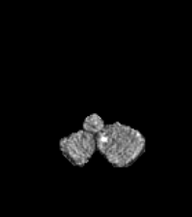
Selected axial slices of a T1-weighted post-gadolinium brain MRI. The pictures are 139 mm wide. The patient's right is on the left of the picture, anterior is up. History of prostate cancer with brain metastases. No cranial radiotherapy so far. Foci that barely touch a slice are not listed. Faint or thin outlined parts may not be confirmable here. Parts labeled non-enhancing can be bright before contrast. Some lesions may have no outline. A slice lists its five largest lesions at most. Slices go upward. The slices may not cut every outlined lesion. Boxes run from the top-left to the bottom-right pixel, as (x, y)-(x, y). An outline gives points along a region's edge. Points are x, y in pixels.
Slice 1: Metastasis in the left medial cerebellum, 7 × 6 mm, outline (101, 135) (105, 137) (108, 137) (108, 142) (101, 142) (100, 141).
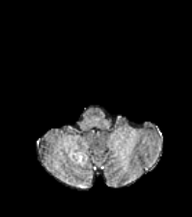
Slice 2: Metastatic lesion in the right cerebellar hemisphere, 14 × 11 mm, outline (71, 152) (84, 152) (89, 157) (89, 160) (86, 162) (84, 166) (79, 166) (78, 164) (70, 160).
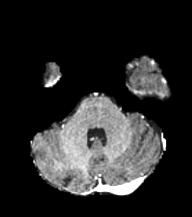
Slice 3: Metastatic lesion in the right cerebellar hemisphere, 11 × 6 mm, outline (77, 154) (84, 155) (87, 157) (87, 159) (89, 160) (89, 163) (87, 164) (87, 166) (84, 166) (84, 163) (86, 162) (84, 159) (82, 157) (79, 157) (78, 158) (76, 157).
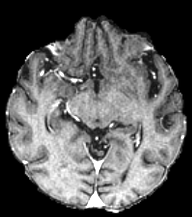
Slice 4: No lesion marked on this slice.
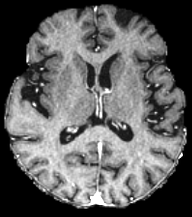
Slice 5: No lesion marked on this slice.
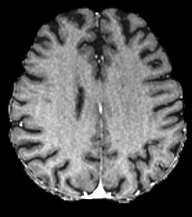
Slice 6: No lesion marked on this slice.
Findings: The exam shows three outlined metastases, 0.68 mL in all. The largest by volume, 14 × 11 mm, is in the right cerebellar hemisphere.
Impression: Multiple brain metastases.